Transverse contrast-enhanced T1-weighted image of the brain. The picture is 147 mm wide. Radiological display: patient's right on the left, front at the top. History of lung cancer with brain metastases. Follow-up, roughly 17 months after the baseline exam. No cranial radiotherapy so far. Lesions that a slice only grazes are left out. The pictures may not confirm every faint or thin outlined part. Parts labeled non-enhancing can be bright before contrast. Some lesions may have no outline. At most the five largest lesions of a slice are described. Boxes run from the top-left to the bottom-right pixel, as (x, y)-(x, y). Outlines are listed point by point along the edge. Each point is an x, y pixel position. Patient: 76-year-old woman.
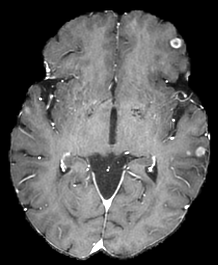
Three lesions are outlined on this slice. In the left frontal lobe there is a metastasis, 9 × 8 mm. Its center does not enhance. Position: outline (177, 37) (182, 40) (182, 46) (179, 49) (174, 49) (170, 45) (170, 40). There is a metastasis in the left temporal lobe, measuring 4 mm. Position: box (187, 151)-(191, 155). A metastasis, 9 × 7 mm, lies in the left temporal lobe. Position: outline (201, 146) (206, 149) (206, 154) (202, 157) (197, 157) (194, 153) (196, 148).